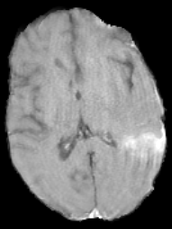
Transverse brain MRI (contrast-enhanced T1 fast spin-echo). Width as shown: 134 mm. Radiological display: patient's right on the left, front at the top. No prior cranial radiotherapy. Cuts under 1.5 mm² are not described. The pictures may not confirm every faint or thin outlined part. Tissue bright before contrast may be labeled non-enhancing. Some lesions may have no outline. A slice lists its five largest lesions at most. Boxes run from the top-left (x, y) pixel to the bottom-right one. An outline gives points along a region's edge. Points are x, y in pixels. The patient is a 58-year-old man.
A resection cavity of 31 × 19 mm lies in the left temporal lobe. Position: outline 147,130 151,130 152,132 156,133 161,138 166,139 166,150 163,151 159,150 157,151 156,153 144,154 136,149 135,147 136,141 129,139 129,135 140,136 143,135 144,132 146,132. There is enhancement along the surgical cavity in the left temporal lobe, measuring 29 × 14 mm in three parts. Position: parts at outline 129,133 132,133 133,135 138,136 130,136 129,135 129,136 129,137 131,139 135,139 136,141 135,142 136,149 133,147 124,147 123,145 124,142 121,141 121,138 125,138 and outline 143,130 146,130 147,132 145,132 144,133 144,135 141,135 and outline 153,130 155,133 151,132. In the left temporoparietal region there is enhancement along the surgical cavity, 2 mm. It is faint on this slice. Position: box (141, 153) to (144, 154).